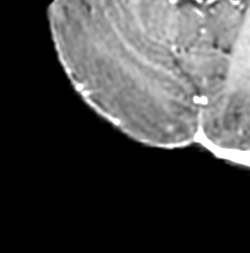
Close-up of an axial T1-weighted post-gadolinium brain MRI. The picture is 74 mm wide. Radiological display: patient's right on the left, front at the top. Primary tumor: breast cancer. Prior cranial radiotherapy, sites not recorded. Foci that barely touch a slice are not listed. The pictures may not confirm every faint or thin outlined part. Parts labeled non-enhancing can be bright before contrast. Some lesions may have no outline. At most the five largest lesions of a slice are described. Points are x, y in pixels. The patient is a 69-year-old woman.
Findings: In the right medial cerebellum there is a metastasis, 3 mm. In the picture: (169, 127).
Impression: Enhancing lesion in the right medial cerebellum.